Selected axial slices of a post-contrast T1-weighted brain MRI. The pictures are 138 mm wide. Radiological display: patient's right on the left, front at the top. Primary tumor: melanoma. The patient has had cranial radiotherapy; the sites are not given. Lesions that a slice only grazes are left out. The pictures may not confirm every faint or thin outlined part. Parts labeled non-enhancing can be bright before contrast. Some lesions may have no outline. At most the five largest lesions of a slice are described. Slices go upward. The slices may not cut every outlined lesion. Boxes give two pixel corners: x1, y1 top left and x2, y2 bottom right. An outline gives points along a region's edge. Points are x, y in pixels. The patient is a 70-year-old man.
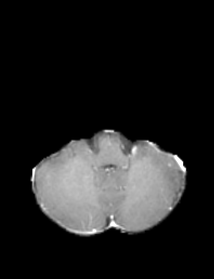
Slice 1: Faint lesion in the left cerebellar hemisphere, 4 mm, box x1=167 y1=162 x2=171 y2=168.
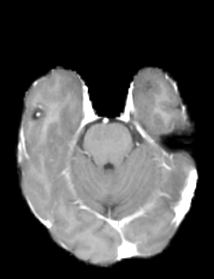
Slice 2: Enhancing nodule in the right temporal lobe, 4 mm; poorly enhancing lesion in the right temporal lobe, 2 mm, box x1=39 y1=105 x2=42 y2=108.
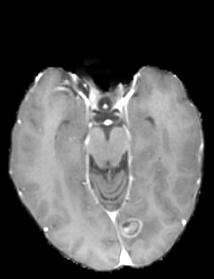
Slice 3: Metastatic lesion near the tentorium on the left, 16 × 13 mm.
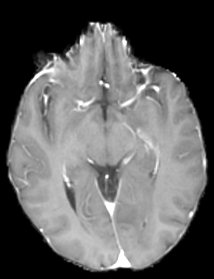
Slice 4: No metastasis recorded here.
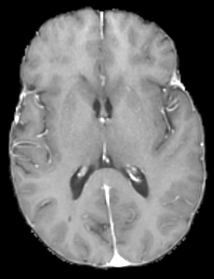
Slice 5: Poorly enhancing lesion in the right frontal lobe, 2 mm, box x1=23 y1=103 x2=26 y2=105.
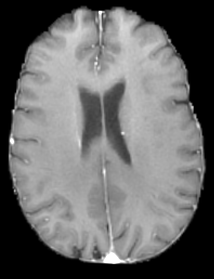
Slice 6: No metastasis recorded here.
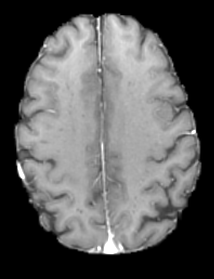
Slice 7: Poorly enhancing lesion in the right frontal lobe, 2 mm, box x1=49 y1=48 x2=52 y2=51.
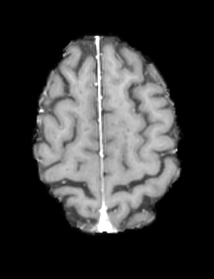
Slice 8: No metastasis is outlined at this level.
The exam shows six outlined metastases, 1.4 mL in all. The largest by volume lies near the tentorium on the left and measures 16 × 13 mm.